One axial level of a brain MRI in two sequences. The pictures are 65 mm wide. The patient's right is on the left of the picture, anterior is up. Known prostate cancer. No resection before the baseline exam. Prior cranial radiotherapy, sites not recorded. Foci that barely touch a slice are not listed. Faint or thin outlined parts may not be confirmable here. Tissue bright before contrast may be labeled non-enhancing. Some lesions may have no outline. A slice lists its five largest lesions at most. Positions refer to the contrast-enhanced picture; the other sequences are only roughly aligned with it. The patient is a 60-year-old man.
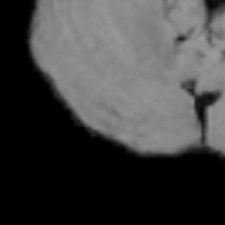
FLAIR image.
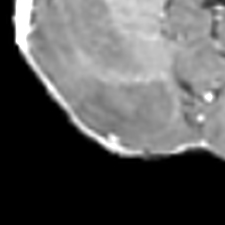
T1-weighted post-gadolinium image.
Findings: There is a thin, surface-based enhancing metastasis over the right cerebellar hemisphere, measuring 49 mm from end to end in three parts.
Impression: Sheet-like enhancing lesion over the right cerebellar hemisphere.